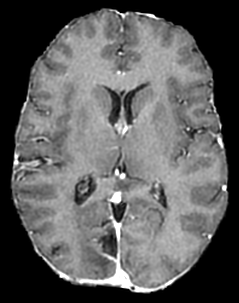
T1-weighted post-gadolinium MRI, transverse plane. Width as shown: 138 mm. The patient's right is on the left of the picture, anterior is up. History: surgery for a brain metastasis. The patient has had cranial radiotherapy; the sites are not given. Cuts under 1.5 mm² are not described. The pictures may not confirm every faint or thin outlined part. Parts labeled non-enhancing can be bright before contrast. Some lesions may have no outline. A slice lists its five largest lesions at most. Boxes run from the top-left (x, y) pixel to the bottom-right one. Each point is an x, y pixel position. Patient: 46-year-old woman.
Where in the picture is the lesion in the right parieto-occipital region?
Box (99, 250) to (114, 260).
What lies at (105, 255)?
In the right parieto-occipital region there is enhancement along the surgical cavity, 10 × 4 mm.
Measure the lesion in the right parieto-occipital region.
About 10 × 4 mm.